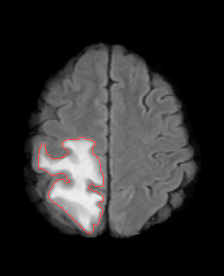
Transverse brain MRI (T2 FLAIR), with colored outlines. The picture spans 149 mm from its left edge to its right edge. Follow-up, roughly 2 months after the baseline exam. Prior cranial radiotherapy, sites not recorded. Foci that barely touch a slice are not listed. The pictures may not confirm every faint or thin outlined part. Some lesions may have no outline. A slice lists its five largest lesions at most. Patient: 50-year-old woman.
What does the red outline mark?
FLAIR-bright signal (edema or treatment change), covering 15.6 cm² of this slice.